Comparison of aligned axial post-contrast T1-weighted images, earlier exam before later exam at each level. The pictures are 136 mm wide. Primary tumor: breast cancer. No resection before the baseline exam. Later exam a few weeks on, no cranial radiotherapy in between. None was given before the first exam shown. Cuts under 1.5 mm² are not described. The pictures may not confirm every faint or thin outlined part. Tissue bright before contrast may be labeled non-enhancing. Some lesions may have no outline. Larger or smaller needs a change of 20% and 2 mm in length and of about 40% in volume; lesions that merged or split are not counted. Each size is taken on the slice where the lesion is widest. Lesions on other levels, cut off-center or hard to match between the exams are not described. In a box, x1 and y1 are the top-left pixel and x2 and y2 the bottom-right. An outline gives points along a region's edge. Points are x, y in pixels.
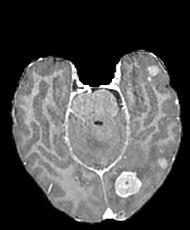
Level 1, earlier: lesion near the tentorium on the left, 23 mm, outline 123,171 131,171 136,173 142,183 141,189 137,194 134,194 126,199 117,196 114,188 116,178; lesion in the left temporal lobe, 13 mm, parts at outline 149,65 157,65 158,66 159,70 157,75 148,74 147,68 and outline 150,77 150,81 148,80 148,78; lesion in the left temporo-occipital region, 7 mm, outline 160,157 168,161 164,168 157,164; lesion in the left occipital region, 7 mm, outline 123,210 126,212 126,215 124,216 125,218 124,219 119,219 119,218 117,217 117,213 118,213 119,211.
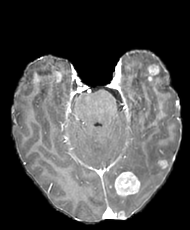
Level 1, later: the lesion near the tentorium on the left has a volume of 4.8 mL, previously 5.1 mL, outline 122,172 133,172 137,176 141,182 137,193 126,196 117,193 114,182; the lesion in the left temporal lobe has a volume of 0.79 mL, previously 0.57 mL, outline 153,64 159,66 159,73 157,75 153,75 152,81 148,81 148,79 146,76 149,73 148,67; the lesion in the left temporo-occipital region measures 9 mm, previously 7 mm (volume 0.14 to 0.18 mL), outline 161,159 162,160 166,159 167,160 168,166 163,169 162,167 158,164 158,160; the lesion in the left occipital region measures 5 mm against 7 mm before (volume 0.14 to 0.08 mL), box x1=119 y1=211 x2=125 y2=217.
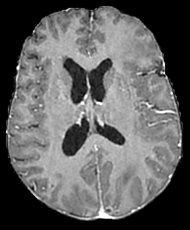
Level 2, earlier: lesion in the left parieto-occipital region, 13 mm, faint, outline 106,207 112,207 114,209 118,209 120,214 119,215 110,214 108,212 106,212.
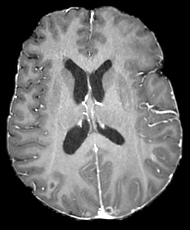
Level 2, later: the lesion in the left parieto-occipital region measures 11 mm, previously 13 mm (volume 0.26 to 0.25 mL), outline 108,206 112,206 115,210 119,210 112,215 108,215 106,210.
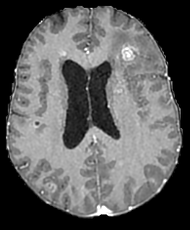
Level 3, earlier: lesion in the left frontal lobe, 16 mm, outline 124,45 134,46 139,51 132,61 124,61 121,57 121,49; lesion in the right parietal lobe, 12 mm, outline 51,181 58,185 57,191 53,194 49,194 46,190 46,183; lesion in the right parietal lobe, 8 mm, faint, outline 36,119 39,119 41,121 41,125 39,126 38,128 35,128 33,126 33,122 35,121; lesion in the right frontal lobe, 5 mm, box x1=60 y1=51 x2=66 y2=56.
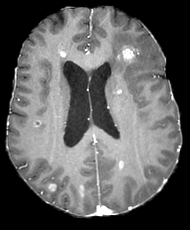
Level 3, later: the lesion in the left frontal lobe measures 18 mm, previously 16 mm (volume 1.5 to 1.5 mL), outline 124,45 130,47 134,47 140,51 130,62 117,59 117,54 122,51 122,47; the lesion in the right parietal lobe shows no clear change in size (11 mm, previously 12 mm), outline 49,183 55,183 58,186 54,193 48,191 47,185; the lesion in the right parietal lobe measures about the same, 8 mm, outline 36,119 41,120 42,122 42,125 39,128 34,128 33,125 34,120; the lesion in the right frontal lobe has a volume of 0.13 mL, previously 0.08 mL, outline 60,49 66,52 65,58 59,55.
{"changes": "two stable"}